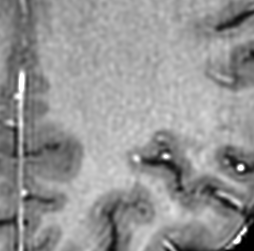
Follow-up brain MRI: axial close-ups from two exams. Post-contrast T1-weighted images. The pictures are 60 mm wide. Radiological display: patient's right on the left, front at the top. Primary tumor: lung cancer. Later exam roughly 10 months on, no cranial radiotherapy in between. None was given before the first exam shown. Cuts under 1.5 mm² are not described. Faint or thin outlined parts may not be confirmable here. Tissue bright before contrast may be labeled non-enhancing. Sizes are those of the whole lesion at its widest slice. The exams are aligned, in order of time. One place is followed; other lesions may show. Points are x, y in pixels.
First exam: no lesion outlined at this place.
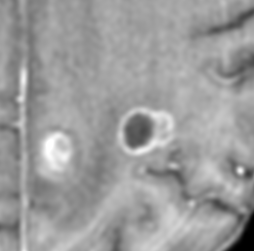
Second exam: 15 × 12 mm, 1.3 mL, (141, 129).
{"lesion": "lesion in the left frontoparietal region", "second exam": "was not there before and measures 15 mm"}